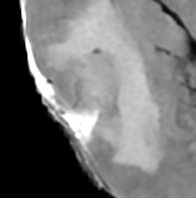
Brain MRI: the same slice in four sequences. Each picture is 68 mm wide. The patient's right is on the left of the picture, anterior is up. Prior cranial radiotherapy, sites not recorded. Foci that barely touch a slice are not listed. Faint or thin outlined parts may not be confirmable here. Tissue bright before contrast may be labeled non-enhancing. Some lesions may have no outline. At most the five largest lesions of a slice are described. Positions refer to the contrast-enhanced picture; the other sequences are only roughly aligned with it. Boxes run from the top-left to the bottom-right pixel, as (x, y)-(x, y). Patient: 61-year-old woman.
FLAIR image.
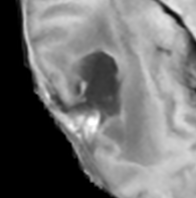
Unenhanced T1-weighted image.
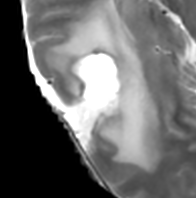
T2-weighted image.
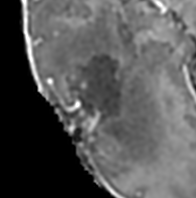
Post-contrast T1-weighted image.
{"cavity": "in the right temporal lobe, 29 × 16 mm, edema 64 × 33 mm; box (74, 52)-(118, 135)"}